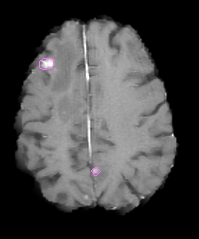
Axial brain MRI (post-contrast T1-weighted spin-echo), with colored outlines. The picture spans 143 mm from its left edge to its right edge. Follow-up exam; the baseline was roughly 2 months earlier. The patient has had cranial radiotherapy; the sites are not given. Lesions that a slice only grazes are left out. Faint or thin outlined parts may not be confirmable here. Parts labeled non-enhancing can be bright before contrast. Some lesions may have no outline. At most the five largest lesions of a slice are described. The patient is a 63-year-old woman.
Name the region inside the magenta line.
There is a metastasis in the right frontal lobe, measuring 11 × 9 mm. In the paramedian parietal region there is an enhancing nodule, 6 × 5 mm.